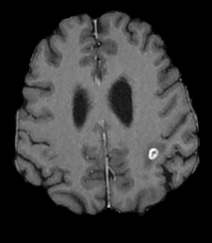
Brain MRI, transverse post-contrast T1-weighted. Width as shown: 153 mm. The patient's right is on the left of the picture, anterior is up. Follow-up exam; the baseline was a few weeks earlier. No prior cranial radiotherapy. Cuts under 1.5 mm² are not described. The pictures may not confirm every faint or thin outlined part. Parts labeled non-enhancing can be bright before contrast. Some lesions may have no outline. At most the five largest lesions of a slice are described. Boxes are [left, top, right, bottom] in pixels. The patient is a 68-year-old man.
- There is an enhancing lesion in the left frontoparietal region, measuring 10 × 8 mm. A non-enhancing core lies within it. Location in the picture: box [148, 147, 159, 160].